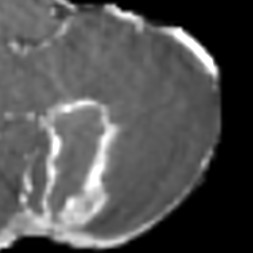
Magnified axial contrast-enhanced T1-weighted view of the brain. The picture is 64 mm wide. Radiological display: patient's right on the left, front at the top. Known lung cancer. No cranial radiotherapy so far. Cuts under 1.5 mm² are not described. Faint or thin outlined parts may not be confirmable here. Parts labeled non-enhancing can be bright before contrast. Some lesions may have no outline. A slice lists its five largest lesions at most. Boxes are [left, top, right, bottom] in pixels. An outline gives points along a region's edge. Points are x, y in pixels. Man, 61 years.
- A resection cavity of 28 × 13 mm lies in the left cerebellar hemisphere. Position: box [46, 107, 104, 211].
- Enhancement along the surgical cavity in the left cerebellar hemisphere measures 33 mm long and up to 8 mm thick. In the picture: outline 75,96 95,96 99,104 108,104 111,120 121,128 103,180 110,200 89,224 65,224 57,219 57,211 82,190 93,163 96,142 104,130 101,115 94,108 81,107 58,118 63,159 58,162 55,191 46,199 46,156 52,150 52,140 43,118 56,104.